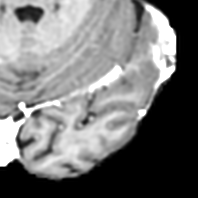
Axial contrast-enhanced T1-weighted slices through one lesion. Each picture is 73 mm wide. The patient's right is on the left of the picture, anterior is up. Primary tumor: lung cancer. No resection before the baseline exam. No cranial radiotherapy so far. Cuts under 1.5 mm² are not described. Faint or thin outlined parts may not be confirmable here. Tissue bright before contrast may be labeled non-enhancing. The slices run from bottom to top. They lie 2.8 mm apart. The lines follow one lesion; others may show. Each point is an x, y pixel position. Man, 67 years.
Slice 1: the lesion has no outline here.
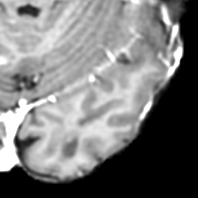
Slice 2: 9 × 6 mm, with a non-enhancing core, (68, 150).
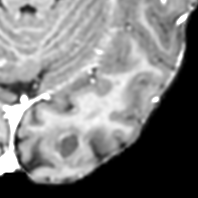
Slice 3: 11 × 8 mm, with a non-enhancing core, (69, 145).
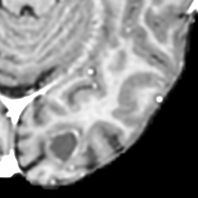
Slice 4: 14 × 11 mm, with a non-enhancing core, (65, 145).
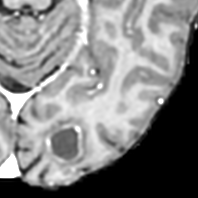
Slice 5: 16 × 16 mm, with a non-enhancing core, (67, 143).
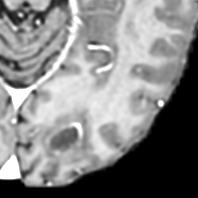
Slice 6: 15 × 12 mm, with a non-enhancing core, (70, 135).
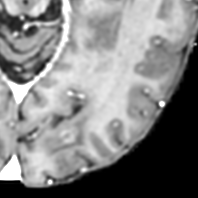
Slice 7: 6 × 6 mm, faint, (68, 134).
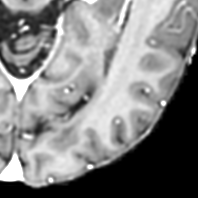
Slice 8: the lesion has no outline here.
There is a metastatic lesion in the left occipital lobe. It measures 16 × 16 mm in the axial plane and 16 mm in total height, with a volume of 1.3 mL. About 67% of the lesion does not enhance.